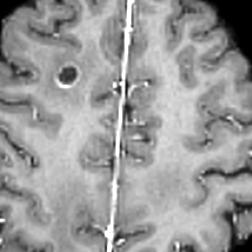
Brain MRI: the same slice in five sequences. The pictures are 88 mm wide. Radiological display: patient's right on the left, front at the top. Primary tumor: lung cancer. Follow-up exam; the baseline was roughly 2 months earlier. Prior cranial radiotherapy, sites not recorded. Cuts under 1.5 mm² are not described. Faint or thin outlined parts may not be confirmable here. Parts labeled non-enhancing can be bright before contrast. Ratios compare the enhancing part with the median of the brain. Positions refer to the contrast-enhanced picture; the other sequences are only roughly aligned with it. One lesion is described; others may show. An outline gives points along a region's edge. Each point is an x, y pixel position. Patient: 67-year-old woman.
Post-contrast T1-weighted image.
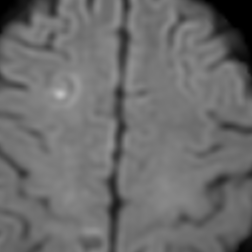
Diffusion-weighted image.
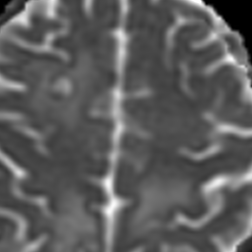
ADC map.
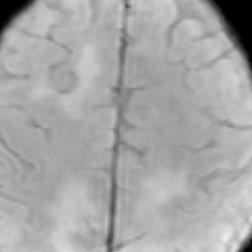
Susceptibility-weighted image.
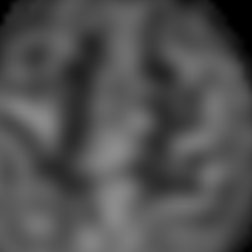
ASL perfusion image.
- In the right frontal lobe there is a faint lesion, 12 × 10 mm. Location in the picture: outline 67,61 78,63 82,70 82,77 77,87 64,92 55,86 53,75 55,69.
- The ADC of the enhancing part is about 1.2 times that of brain.
- There is no marked susceptibility signal loss in it.
- The ASL signal of the enhancing part is about 0.6 times that of brain.